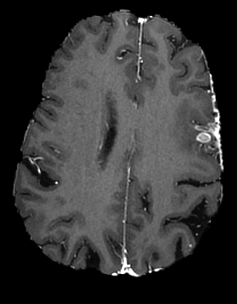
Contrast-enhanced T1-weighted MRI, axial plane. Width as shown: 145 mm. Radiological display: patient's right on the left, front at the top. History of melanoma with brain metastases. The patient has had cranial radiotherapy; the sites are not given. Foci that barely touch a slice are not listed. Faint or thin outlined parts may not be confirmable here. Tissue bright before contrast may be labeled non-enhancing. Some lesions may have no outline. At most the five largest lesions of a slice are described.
Postoperative cavity in the left frontal lobe, 8 × 5 mm. An enhancing metastasis in the left parietal lobe measures 3 mm. Enhancing tissue at the cavity margin, 20 × 16 mm, lies in the left frontal lobe.